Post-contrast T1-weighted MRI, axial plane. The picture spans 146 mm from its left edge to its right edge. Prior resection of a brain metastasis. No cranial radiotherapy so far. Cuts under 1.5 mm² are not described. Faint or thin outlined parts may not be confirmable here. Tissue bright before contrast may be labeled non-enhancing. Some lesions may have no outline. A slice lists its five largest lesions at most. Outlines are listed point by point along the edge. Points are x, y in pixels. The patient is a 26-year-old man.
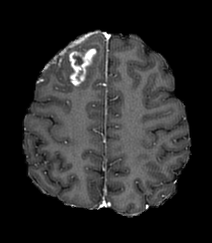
Postoperative cavity in the right frontal lobe, 13 × 7 mm. Position: parts at outline 81,68 83,68 83,75 81,77 81,80 80,81 72,81 72,79 70,75 74,76 74,78 75,79 76,78 76,75 79,72 and outline 74,55 76,56 81,56 86,60 86,63 87,64 88,62 90,62 90,65 88,66 85,66 83,64 82,65 74,65 75,62 75,61 73,58. Enhancement along the surgical cavity in the right frontal lobe measures 30 mm long and up to 7 mm thick. Position: outline 90,48 96,49 96,55 93,58 92,63 89,62 85,64 86,61 80,56 75,55 73,57 76,60 74,64 75,65 83,64 88,66 86,79 79,86 74,86 70,82 70,77 73,81 79,81 83,74 83,69 82,68 80,70 74,79 74,77 70,75 72,73 73,70 70,66 69,54 72,51 84,53.